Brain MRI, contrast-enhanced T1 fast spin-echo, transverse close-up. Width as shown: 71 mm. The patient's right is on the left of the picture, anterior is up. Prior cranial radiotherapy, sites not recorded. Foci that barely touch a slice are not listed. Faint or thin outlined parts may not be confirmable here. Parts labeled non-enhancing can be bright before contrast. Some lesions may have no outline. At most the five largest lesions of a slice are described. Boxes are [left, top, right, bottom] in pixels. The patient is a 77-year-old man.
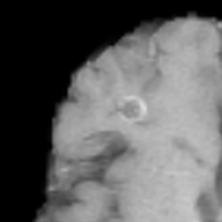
Findings: A lesion, 11 × 10 mm, lies in the right frontal lobe. Location in the picture: box [116, 94, 147, 125].
Impression: Poorly enhancing lesion in the right frontal lobe.